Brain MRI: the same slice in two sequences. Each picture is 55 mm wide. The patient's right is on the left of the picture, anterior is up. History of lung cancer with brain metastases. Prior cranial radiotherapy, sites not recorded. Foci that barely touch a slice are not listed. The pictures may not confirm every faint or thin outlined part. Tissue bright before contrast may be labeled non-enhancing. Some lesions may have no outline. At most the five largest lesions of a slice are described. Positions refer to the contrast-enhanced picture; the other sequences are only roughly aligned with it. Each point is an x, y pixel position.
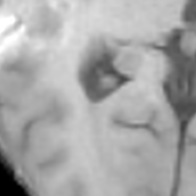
Unenhanced T1-weighted image.
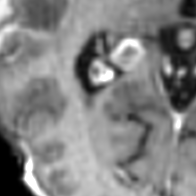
Contrast-enhanced T1-weighted image.
- Postoperative cavity in the right temporoparietal region, 25 × 14 mm. Position: (24, 20).
- There is enhancement along the surgical cavity in the right temporal lobe, measuring 5 mm in the part shown. It is faint on this slice. Location in the picture: (3, 3).
- In the right cerebral hemisphere there is an enhancing nodule, 10 × 10 mm. It has a non-enhancing center. Position: (129, 53).